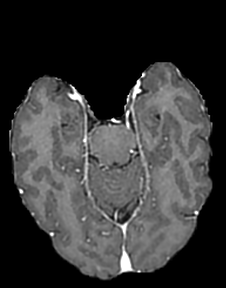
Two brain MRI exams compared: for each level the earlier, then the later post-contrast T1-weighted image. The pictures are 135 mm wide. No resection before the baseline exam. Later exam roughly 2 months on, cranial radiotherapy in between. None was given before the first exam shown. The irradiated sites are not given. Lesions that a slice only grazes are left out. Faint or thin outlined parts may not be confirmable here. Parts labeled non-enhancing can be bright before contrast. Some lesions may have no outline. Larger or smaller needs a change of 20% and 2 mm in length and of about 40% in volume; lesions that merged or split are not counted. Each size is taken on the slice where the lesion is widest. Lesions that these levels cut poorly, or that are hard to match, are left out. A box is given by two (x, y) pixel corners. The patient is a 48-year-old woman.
Level 1, earlier: no outline yet at the place of the later lesion.
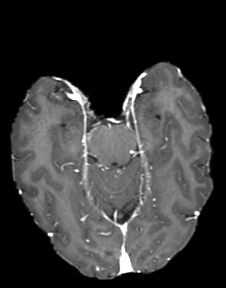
Level 1, later: the lesion in the right occipital lobe was not there before and measures 5 mm, box (96, 265)-(100, 271).
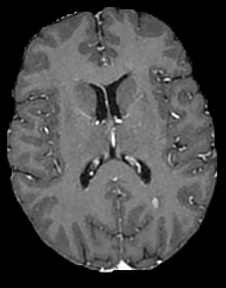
Level 2, earlier: no outline yet at the place of the later lesion.
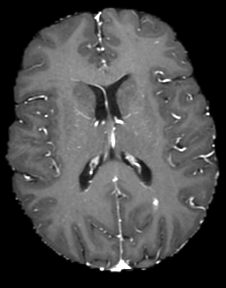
Level 2, later: the lesion in the left frontal lobe was not there before and measures 4 mm, box (154, 40)-(159, 45).
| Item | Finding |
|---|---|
| Changes | two new |